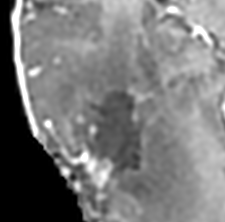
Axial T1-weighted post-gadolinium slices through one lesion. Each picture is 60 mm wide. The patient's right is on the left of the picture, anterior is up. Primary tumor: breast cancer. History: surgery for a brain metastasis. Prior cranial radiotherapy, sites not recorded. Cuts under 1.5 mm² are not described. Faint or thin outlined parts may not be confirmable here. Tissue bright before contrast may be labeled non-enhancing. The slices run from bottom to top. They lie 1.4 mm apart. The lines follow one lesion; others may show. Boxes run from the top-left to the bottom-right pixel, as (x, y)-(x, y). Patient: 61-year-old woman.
Slice 1: the lesion has no outline here.
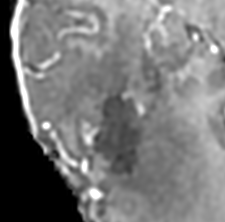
Slice 2: 4 mm, box (135, 103)-(145, 116).
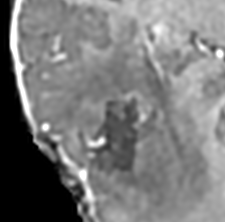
Slice 3: 5 mm, box (137, 104)-(147, 122).
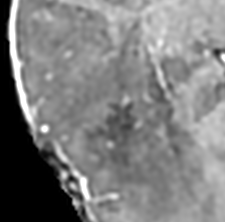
Slice 4: 2 mm, faint, box (135, 122)-(143, 130).
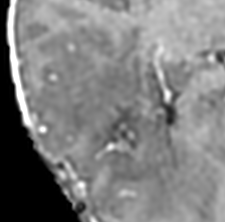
Slice 5: the lesion has no outline here.
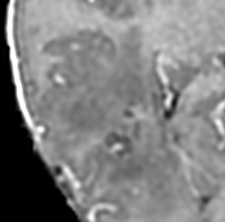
Slice 6: 8 × 4 mm, faint, box (127, 105)-(143, 131).
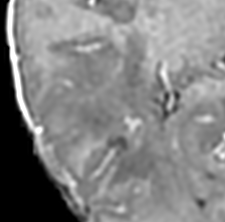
Slice 7: 6 × 5 mm, box (122, 115)-(143, 132).
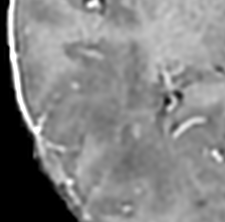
Slice 8: 5 mm, faint, box (132, 122)-(140, 139).
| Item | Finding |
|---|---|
| Lesion | enhancing tissue at the cavity margin in the right cerebral hemisphere |
| Size | 8 mm in the axial plane and 8 mm in height, 0.09 mL |